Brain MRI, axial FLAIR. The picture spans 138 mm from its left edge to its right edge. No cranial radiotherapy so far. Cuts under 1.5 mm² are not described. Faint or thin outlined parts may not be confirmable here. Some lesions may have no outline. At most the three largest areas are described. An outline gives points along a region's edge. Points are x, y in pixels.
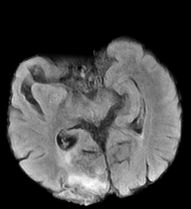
Bright signal of 46 × 24 mm, edema or treatment change, lies around the site of surgery in the right parieto-occipital region. Extent of the bright signal: outline 72,149 76,149 77,154 73,157 68,154 66,160 70,164 72,163 73,160 73,163 78,169 81,169 83,172 91,176 95,175 96,169 102,169 104,172 101,177 108,182 108,191 95,195 91,198 87,194 81,193 76,186 71,187 67,183 67,172 58,165 57,152 59,150 66,152.